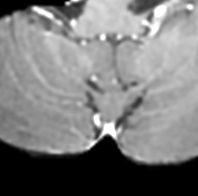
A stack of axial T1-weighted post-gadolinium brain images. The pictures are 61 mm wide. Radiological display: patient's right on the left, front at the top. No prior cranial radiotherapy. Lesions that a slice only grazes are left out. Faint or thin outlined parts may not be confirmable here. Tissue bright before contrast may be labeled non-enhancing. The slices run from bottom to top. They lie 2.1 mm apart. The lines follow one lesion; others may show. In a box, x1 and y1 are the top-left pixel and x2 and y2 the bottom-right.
Slice 1: the lesion has no outline here.
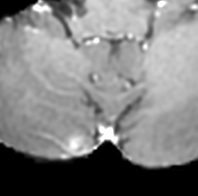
Slice 2: 8 × 7 mm, box x1=65 y1=133 x2=88 y2=152.
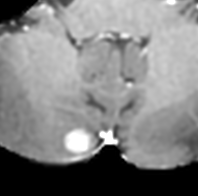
Slice 3: 10 × 9 mm, box x1=65 y1=129 x2=93 y2=158.
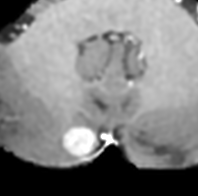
Slice 4: 12 × 10 mm, box x1=63 y1=126 x2=99 y2=159.
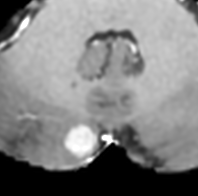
Slice 5: 11 × 10 mm, box x1=65 y1=124 x2=97 y2=156.
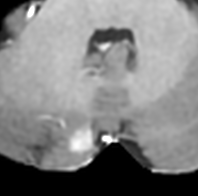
Slice 6: 10 × 8 mm, box x1=70 y1=129 x2=93 y2=154.
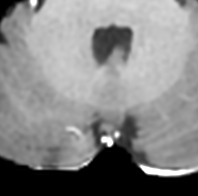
Slice 7: the lesion has no outline here.
{"lesion": "metastasis in the right cerebellar hemisphere", "size": "12 × 10 mm axial, 11 mm high, 0.69 mL"}